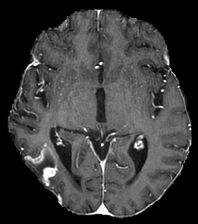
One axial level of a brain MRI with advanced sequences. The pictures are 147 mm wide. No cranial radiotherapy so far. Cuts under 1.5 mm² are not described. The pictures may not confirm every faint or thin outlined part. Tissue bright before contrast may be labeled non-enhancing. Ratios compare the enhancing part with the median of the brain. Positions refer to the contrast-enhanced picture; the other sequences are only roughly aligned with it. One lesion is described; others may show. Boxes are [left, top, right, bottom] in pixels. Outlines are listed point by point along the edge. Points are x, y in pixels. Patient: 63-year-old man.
Post-contrast T1-weighted image.
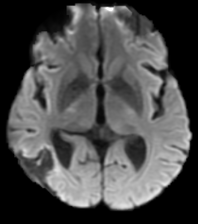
Diffusion-weighted image.
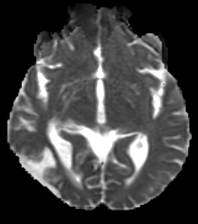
ADC map.
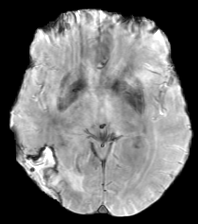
Susceptibility-weighted image.
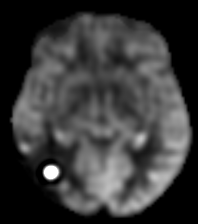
ASL perfusion image.
{"lesion": "enhancement along the surgical cavity in the right cerebral hemisphere, 34 × 21 mm in three parts; parts at outline 44,144 48,144 49,146 47,146 43,149 42,151 42,155 40,159 37,161 34,161 33,159 31,159 30,156 33,158 34,158 36,157 41,152 41,149 42,148 42,146 and outline 51,148 54,149 54,151 59,157 59,171 54,177 49,179 49,186 47,186 47,183 42,175 44,167 53,167 55,164 54,163 55,159 54,154 and box [52, 187, 54, 189]", "ADC": "ratio 1.3", "perfusion": "ratio 1.8"}